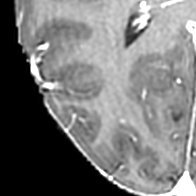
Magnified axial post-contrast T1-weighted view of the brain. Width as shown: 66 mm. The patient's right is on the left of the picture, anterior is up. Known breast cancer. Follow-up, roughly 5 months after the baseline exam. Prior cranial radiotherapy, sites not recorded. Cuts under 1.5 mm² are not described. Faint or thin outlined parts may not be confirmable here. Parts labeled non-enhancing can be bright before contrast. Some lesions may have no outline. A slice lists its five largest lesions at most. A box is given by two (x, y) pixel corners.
{"lesion 1": "enhancing metastasis in the right parieto-occipital region, 2 mm; box (120, 120)-(125, 124)"}